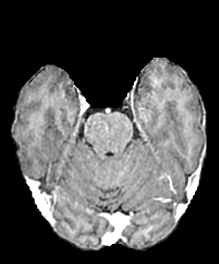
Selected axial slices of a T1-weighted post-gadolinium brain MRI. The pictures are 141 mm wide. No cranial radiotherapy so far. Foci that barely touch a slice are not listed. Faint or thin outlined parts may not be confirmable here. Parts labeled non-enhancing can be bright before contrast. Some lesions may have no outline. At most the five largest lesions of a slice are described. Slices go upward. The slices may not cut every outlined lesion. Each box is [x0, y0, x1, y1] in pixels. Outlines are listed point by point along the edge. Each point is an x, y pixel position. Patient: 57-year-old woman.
Slice 1: Plaque-like enhancing deposit over the right cerebral hemisphere, 14 mm long and up to 3 mm thick, (58, 232).
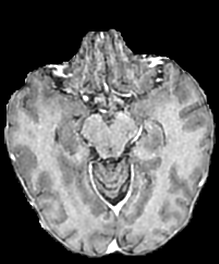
Slice 2: Poorly enhancing lesion in the right temporal lobe, 3 mm, box [8, 142, 11, 146]; thin, surface-based enhancing metastasis over the right cerebral hemisphere, 63 mm long and up to 4 mm thick, (42, 222); sheet-like enhancing lesion over the left cerebral hemisphere, 14 mm long and up to 3 mm thick, outline 200,189 198,194 198,197 196,199 196,202 193,206 193,209 191,209 190,205 196,195 196,192.
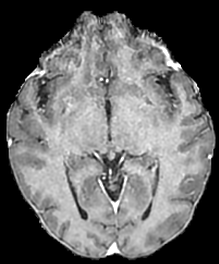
Slice 3: Plaque-like enhancing deposit over the right cerebral hemisphere, 76 mm long and up to 3 mm thick, (15, 173); sheet-like enhancing lesion over the left cerebral hemisphere, 40 mm from end to end in three parts, parts at outline 185,225 187,227 186,228 183,228 and (199, 196) and outline 207,172 209,172 209,177 207,180 206,185 204,188 204,191 202,191 201,190 204,185 204,181 207,176.
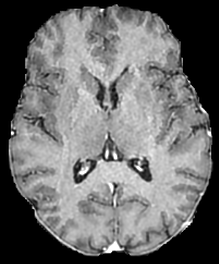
Slice 4: Sheet-like enhancing lesion over the right cerebral hemisphere, 94 mm from end to end in five parts, largest parts at outline 9,147 12,147 11,150 11,162 10,157 9,156 and outline 11,163 14,163 15,165 15,171 13,172 13,173 16,179 16,183 27,199 19,192 15,183 13,181 13,175 11,171 and (53, 233); thin, surface-based enhancing metastasis over the left cerebral hemisphere, 46 mm from end to end in three parts, parts at outline 167,238 171,241 166,242 and outline 202,192 204,192 204,196 198,203 191,218 193,223 191,223 184,231 181,231 171,238 174,232 182,225 182,223 187,219 187,217 193,210 198,201 199,193 and outline 208,183 208,185 206,188 206,190 204,191 204,187 205,186 205,185 206,185 207,184; faint lesion in the left temporoparietal region, 2 mm, box [208, 174, 210, 177]; lesion at the surface of the left temporal lobe, 2 mm, box [209, 158, 211, 161].
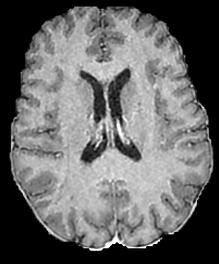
Slice 5: Plaque-like enhancing deposit over the right cerebral hemisphere, 100 mm from end to end in four parts, largest parts at outline 11,134 13,134 12,140 13,149 11,149 and (48, 229) and (90, 248); thin, surface-based enhancing metastasis over the left cerebral hemisphere, 77 mm from end to end in six parts, largest parts at (149, 244) and outline 196,198 198,198 197,205 191,217 188,219 178,232 175,232 174,234 169,234 177,229 182,224 190,213 190,210 193,207 193,204 196,201 and outline 212,166 212,173 209,175 209,169; sheet-like enhancing lesion over the left frontoparietal region, 20 mm from end to end in four parts, largest parts at box [202, 106, 206, 111] and box [206, 120, 208, 125] and box [207, 129, 209, 133]; enhancing metastasis at the surface of the left temporoparietal region, 4 mm, box [208, 138, 211, 143].
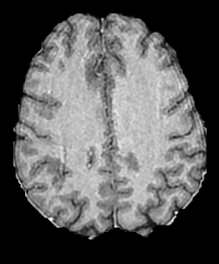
Slice 6: Thin, surface-based enhancing metastasis over the right cerebral hemisphere, 39 mm from end to end in two parts, parts at outline 19,181 21,182 21,184 19,183 and (51, 219); plaque-like enhancing deposit over the left cerebral hemisphere, 29 mm from end to end in two parts, parts at (172, 220) and (196, 192).
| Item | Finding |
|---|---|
| Metastases | 7, total 8.7 mL |
| Largest by volume | 100 × 27 mm over the right cerebral hemisphere |